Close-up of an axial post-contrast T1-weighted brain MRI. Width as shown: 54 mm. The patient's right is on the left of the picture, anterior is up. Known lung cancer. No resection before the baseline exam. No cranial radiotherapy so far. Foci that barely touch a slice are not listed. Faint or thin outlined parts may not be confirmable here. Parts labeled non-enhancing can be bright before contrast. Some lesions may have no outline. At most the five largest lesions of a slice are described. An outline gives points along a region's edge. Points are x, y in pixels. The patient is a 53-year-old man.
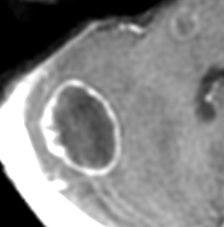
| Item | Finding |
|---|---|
| Lesion 1 | ring-enhancing lesion near the tentorium on the right, 25 × 19 mm, rim-enhancing; outline (74, 76) (109, 98) (122, 125) (125, 151) (108, 177) (81, 177) (57, 161) (36, 129) (57, 84) |
| Lesion 2 | faint lesion in the right posterior fossa, 8 × 8 mm; outline (179, 8) (195, 11) (202, 20) (202, 30) (196, 36) (175, 37) (170, 30) (170, 21) |